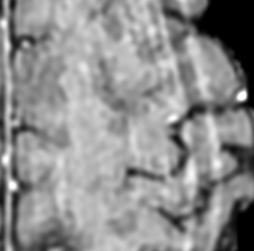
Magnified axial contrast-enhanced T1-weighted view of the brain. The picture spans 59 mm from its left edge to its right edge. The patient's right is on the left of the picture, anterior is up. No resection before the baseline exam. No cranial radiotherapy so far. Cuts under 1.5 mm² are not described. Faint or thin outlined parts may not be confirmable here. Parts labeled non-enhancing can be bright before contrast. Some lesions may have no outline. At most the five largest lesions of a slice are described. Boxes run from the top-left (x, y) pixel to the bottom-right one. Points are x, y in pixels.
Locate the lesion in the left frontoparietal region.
Box (165, 113) to (180, 123).
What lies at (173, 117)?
An enhancing lesion in the left frontoparietal region measures 4 mm.